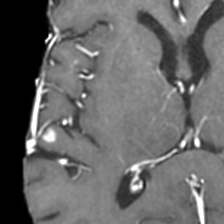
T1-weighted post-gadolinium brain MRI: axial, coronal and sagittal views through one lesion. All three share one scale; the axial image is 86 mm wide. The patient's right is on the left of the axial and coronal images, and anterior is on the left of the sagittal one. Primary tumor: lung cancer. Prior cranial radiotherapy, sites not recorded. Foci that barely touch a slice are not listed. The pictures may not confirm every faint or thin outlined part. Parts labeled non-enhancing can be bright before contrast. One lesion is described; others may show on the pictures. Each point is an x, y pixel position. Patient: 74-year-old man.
Axial: 7 × 6 mm, (50, 135).
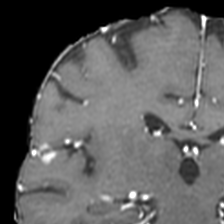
Coronal: 9 × 7 mm in two parts, parts at (43, 146) and (47, 158).
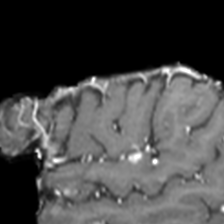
Sagittal: 9 × 6 mm in two parts, parts at (134, 158) and (135, 146).
- The images show a metastasis in the right temporal lobe.
- It measures 7 × 6 mm in the axial plane and 8 mm in total height, with a volume of 0.12 mL.